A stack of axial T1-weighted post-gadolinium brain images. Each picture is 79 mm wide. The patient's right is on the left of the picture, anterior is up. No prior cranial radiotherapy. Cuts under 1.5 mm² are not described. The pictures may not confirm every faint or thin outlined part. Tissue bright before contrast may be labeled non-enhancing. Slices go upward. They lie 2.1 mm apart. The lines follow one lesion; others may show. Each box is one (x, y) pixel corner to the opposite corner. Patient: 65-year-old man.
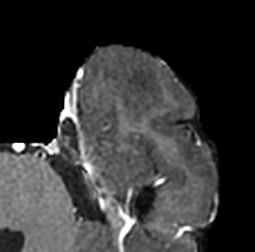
Slice 1: the lesion has no outline here.
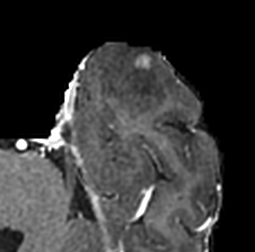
Slice 2: 6 × 6 mm, box (134, 53) to (151, 69).
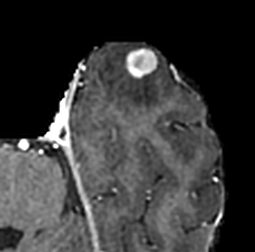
Slice 3: 11 × 11 mm, box (125, 46) to (157, 80).
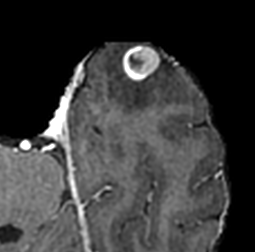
Slice 4: 13 × 11 mm, with a non-enhancing core, box (123, 44) to (161, 80).
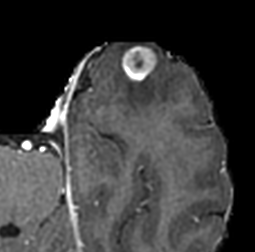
Slice 5: 12 × 11 mm, with a non-enhancing core, box (123, 44) to (157, 83).
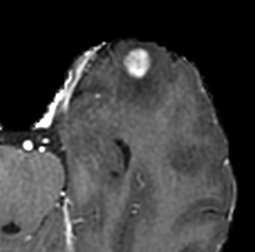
Slice 6: 11 × 9 mm, box (123, 46) to (150, 80).
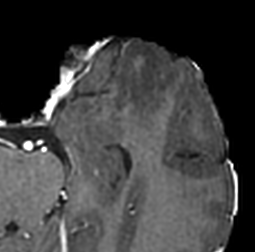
Slice 7: 5 × 4 mm, faint, box (132, 55) to (146, 71).
Findings: The images show a metastasis in the left temporal lobe. Overall size: 13 × 11 mm axially, 11 mm craniocaudally; volume 0.76 mL. About 7% of the lesion does not enhance.